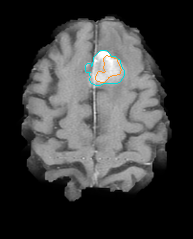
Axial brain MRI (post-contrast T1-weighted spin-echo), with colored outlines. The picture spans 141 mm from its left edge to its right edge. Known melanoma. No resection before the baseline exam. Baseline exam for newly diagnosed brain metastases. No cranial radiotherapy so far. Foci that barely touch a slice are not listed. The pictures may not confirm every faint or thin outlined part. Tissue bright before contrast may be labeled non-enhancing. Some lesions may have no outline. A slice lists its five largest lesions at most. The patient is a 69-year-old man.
Cyan: tumor; orange: part labeled non-enhancing.
- In the left cerebral hemisphere there is a metastatic lesion, 29 × 26 mm. It has a part labeled non-enhancing.